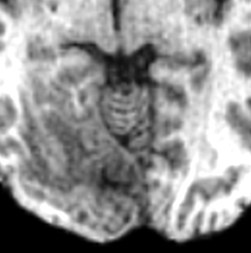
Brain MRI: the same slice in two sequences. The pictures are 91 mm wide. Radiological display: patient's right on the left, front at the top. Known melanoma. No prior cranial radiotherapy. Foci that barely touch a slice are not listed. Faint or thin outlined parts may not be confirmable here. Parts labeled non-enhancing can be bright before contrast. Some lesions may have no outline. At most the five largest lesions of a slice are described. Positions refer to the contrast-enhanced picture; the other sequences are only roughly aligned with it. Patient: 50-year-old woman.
Pre-contrast T1-weighted image.
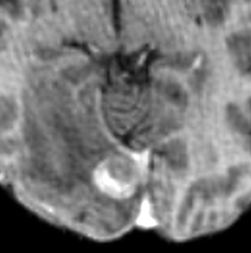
T1-weighted post-gadolinium image.
- There is a metastatic lesion near the tentorium on the right, measuring 19 × 16 mm.